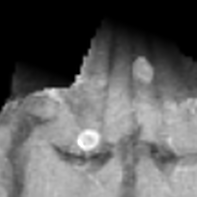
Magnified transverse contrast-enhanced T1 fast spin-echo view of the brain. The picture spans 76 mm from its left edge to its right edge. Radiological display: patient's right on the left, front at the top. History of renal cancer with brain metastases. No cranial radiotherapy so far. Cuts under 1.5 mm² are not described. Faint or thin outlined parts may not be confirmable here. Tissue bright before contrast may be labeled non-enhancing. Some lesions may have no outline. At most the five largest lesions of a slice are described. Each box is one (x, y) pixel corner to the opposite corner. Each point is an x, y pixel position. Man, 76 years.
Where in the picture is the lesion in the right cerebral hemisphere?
Box (78, 129) to (102, 153).
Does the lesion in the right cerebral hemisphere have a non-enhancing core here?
Yes, a non-enhancing core is outlined in it.
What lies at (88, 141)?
An enhancing lesion in the right cerebral hemisphere measures 10 × 9 mm. It has a non-enhancing center.